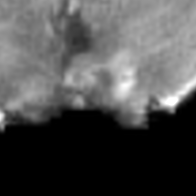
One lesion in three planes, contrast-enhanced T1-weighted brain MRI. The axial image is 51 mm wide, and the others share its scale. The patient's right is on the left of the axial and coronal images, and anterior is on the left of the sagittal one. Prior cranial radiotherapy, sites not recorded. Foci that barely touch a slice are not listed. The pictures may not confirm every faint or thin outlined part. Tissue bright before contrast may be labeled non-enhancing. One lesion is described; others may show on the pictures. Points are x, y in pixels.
Axial: 15 × 14 mm, (118, 64).
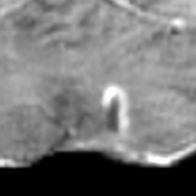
Coronal: 21 mm long and up to 5 mm thick, (108, 140).
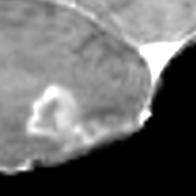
Sagittal: 22 × 15 mm, (53, 114).
The images show enhancement along the surgical cavity in the left cerebellar hemisphere. It extends over 15 mm in the axial plane and 18 mm in height; volume 1.2 mL.